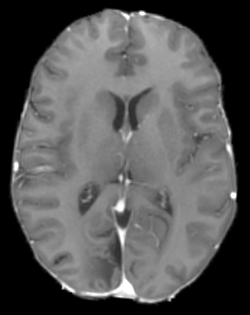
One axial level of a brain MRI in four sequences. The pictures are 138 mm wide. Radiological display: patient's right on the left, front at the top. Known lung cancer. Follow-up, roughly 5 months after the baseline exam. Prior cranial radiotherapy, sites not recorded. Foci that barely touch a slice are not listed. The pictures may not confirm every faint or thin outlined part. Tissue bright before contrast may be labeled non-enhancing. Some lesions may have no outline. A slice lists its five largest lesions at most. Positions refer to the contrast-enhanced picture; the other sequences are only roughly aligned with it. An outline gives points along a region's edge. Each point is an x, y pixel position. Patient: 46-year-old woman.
Contrast-enhanced T1-weighted image.
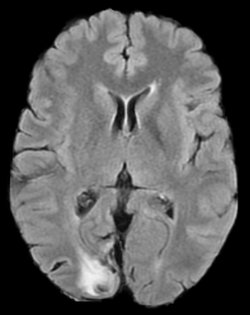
FLAIR image.
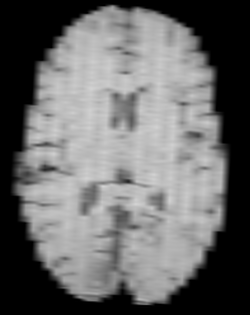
Unenhanced T1-weighted image.
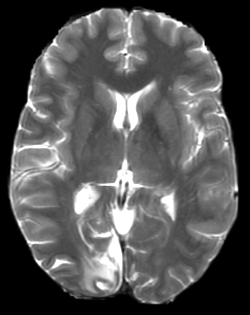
T2-weighted image.
Postoperative cavity in the paramedian parieto-occipital region, 15 × 6 mm. T2/FLAIR-bright signal of 10 × 4 mm, edema or treatment change, borders it. Position: outline 116,239 120,242 122,254 121,266 112,257 113,243.